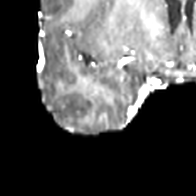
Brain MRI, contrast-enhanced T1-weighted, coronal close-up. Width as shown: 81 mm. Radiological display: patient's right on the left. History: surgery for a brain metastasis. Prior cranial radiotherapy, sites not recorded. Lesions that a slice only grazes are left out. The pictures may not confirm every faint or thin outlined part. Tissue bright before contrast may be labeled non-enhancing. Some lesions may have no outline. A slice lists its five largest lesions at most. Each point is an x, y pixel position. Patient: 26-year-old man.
- There is a metastasis in the right temporal lobe, measuring 7 × 5 mm. Position: (103, 116).
- A metastasis at the surface of the right temporal lobe measures 3 mm. In the picture: (123, 125).